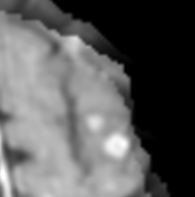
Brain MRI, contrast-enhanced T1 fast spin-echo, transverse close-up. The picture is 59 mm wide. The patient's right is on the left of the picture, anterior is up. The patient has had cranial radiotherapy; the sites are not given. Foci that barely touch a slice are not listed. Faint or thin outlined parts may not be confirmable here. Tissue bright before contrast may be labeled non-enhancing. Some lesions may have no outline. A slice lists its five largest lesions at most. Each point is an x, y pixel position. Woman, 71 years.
Findings: A metastasis, 6 × 6 mm, lies in the left frontal lobe. Location in the picture: (73, 40). An enhancing lesion, 9 × 8 mm, lies in the left frontal lobe. Location in the picture: (116, 149).
Impression: Multiple brain metastases.